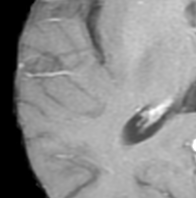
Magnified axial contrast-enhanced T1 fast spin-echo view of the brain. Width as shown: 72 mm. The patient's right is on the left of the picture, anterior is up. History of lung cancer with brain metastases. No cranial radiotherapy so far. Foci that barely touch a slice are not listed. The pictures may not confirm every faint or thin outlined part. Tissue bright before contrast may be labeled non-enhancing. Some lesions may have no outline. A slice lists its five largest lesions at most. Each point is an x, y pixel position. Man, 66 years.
A poorly enhancing lesion in the right temporoparietal region measures 9 × 8 mm. Position: (64, 122).